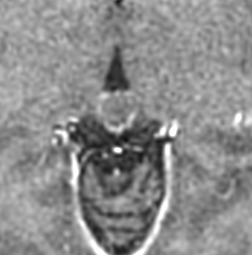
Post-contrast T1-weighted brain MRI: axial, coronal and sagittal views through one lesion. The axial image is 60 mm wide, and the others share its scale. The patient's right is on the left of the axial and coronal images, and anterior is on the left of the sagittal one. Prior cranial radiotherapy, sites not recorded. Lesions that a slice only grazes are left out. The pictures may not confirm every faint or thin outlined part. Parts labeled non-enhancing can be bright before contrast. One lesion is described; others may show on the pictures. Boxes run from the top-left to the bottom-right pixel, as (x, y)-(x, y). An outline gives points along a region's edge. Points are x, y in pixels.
Axial: 6 × 3 mm, outline (102, 92) (109, 93) (110, 97) (105, 101) (102, 109) (103, 115) (97, 116) (95, 107) (98, 102) (98, 95).
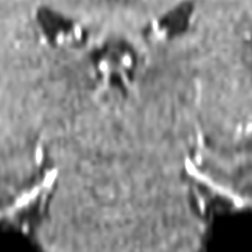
Coronal: 3 mm, faint, box (98, 107)-(110, 116).
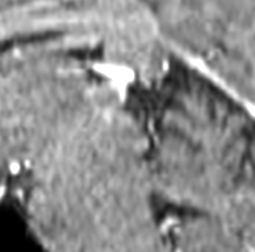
Sagittal: 6 × 3 mm, outline (94, 107) (114, 107) (116, 115) (102, 119) (93, 115).
There is an enhancing lesion in the posterior fossa, near the midline. Overall size: 6 × 3 mm axially, 3 mm craniocaudally; volume 0.03 mL.